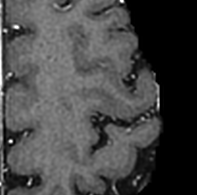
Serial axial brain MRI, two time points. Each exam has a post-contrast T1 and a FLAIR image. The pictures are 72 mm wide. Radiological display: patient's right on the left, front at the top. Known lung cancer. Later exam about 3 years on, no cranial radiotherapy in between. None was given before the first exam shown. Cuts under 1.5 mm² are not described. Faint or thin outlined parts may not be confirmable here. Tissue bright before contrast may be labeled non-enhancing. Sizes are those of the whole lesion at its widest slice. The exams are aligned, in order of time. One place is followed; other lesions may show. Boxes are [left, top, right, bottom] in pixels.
First exam: no lesion outlined at this place.
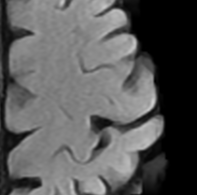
First exam, FLAIR image.
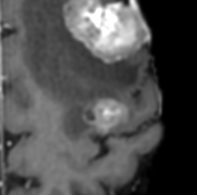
Second exam: 18 × 13 mm, 1.4 mL, box [80, 96, 129, 134].
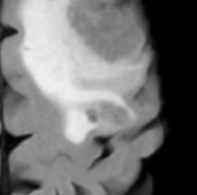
Second exam, FLAIR: edema 60 × 43 mm at this level.
A metastasis in the left frontoparietal region is followed. On the second exam, it is new, measuring 18 mm.